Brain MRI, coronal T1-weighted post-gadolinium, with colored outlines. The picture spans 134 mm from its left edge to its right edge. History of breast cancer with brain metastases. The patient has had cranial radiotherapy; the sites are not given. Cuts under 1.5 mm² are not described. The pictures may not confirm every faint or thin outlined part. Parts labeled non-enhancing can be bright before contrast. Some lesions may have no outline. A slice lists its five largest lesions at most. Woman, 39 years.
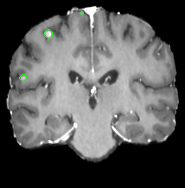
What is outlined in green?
In the right parietal lobe there is an enhancing nodule, 5 × 5 mm. A metastasis, 6 × 6 mm, lies in the right frontoparietal region. In the right frontoparietal region there is a lesion, 2 mm. It barely stands out from the surrounding brain here.